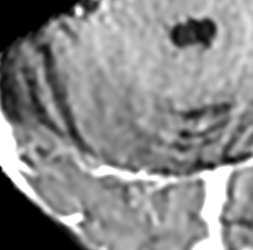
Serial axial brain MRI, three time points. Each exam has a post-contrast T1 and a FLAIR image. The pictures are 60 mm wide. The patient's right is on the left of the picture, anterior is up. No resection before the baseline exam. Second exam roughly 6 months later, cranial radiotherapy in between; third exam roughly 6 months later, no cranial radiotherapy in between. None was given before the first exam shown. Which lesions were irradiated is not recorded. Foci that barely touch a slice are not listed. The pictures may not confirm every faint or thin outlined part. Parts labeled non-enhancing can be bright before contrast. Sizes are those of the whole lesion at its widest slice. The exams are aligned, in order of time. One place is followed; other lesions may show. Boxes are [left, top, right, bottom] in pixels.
First exam: no lesion outlined at this place.
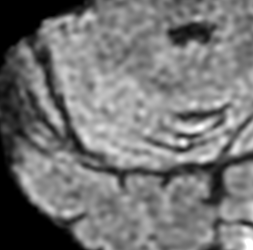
First exam, FLAIR image.
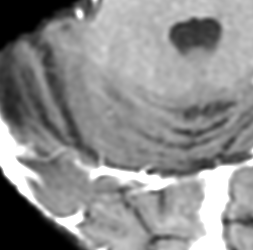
Second exam: no lesion outlined at this place.
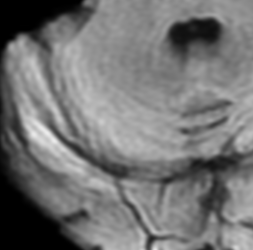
Second exam, FLAIR image.
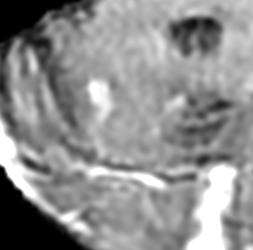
Third exam: 7 × 4 mm, 0.05 mL, box [160, 96, 184, 117].
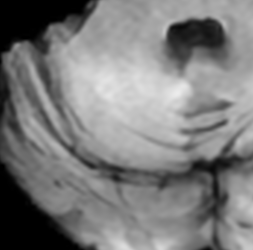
Third exam, FLAIR: edema 28 × 17 mm at this level.
- Target: a lesion in the right medial cerebellum.
- On the second exam, it has no outline yet.
- On the third exam, it is new, measuring 7 mm.